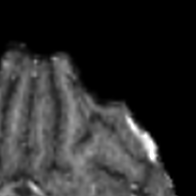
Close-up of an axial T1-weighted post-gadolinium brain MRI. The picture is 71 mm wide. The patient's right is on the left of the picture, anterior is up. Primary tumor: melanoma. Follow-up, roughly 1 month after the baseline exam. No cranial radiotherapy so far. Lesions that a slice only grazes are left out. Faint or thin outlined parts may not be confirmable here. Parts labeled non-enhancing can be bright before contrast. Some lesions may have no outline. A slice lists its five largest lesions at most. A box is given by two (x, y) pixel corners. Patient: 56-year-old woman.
{"lesion 1": "metastasis in the left frontal lobe, 3 mm; box (133, 124)-(137, 131)"}